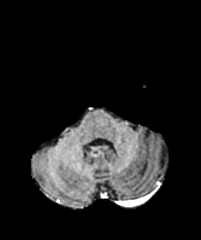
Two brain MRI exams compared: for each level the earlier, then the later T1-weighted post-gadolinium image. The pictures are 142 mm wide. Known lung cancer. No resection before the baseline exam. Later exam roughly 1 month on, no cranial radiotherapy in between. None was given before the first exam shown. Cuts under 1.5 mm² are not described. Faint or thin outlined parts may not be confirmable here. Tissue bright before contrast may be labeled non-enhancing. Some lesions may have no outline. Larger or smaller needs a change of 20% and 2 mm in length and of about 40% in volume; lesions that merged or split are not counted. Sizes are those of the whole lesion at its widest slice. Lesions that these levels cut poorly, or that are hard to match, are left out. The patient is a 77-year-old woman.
Level 1, earlier: lesion in the cerebellum near the midline, 11 mm.
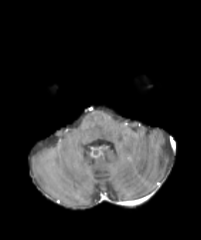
Level 1, later: the lesion in the cerebellum near the midline measures 10 mm, previously 11 mm (volume 0.24 to 0.29 mL).
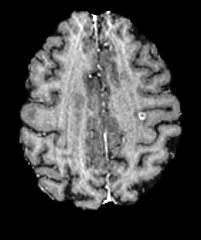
Level 2, earlier: lesion in the left frontal lobe, 7 mm.
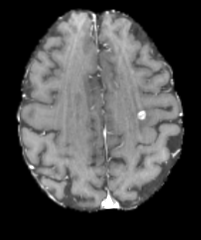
Level 2, later: the lesion in the left frontal lobe measures 8 mm, previously 7 mm (volume 0.11 to 0.17 mL).
Lesions described: two.